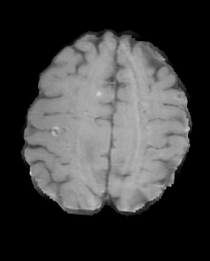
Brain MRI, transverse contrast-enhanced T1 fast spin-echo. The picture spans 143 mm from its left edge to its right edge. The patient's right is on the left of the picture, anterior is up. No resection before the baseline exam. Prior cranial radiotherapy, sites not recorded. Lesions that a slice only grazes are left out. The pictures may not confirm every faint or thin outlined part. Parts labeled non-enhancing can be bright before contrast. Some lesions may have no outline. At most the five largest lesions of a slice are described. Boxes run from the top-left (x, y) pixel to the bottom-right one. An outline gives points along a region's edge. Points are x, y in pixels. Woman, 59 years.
- In the right frontoparietal region there is a poorly enhancing lesion, 9 × 8 mm. Location in the picture: outline 57,127 61,128 62,136 54,140 51,131.
- In the right frontal lobe there is a lesion, 5 mm. Its enhancement is faint at this level. Position: box (96, 93) to (102, 99).
- There is a poorly enhancing lesion in the left frontal lobe, measuring 6 × 6 mm. Position: outline 177,94 185,99 181,105 174,102.